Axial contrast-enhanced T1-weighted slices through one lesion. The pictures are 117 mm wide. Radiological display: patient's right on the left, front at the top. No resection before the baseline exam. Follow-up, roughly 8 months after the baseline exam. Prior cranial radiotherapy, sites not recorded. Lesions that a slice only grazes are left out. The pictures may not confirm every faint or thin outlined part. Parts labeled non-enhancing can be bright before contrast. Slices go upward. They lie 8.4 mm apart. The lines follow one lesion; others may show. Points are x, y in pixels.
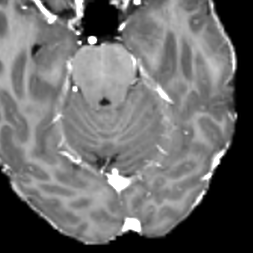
Slice 1: the lesion has no outline here.
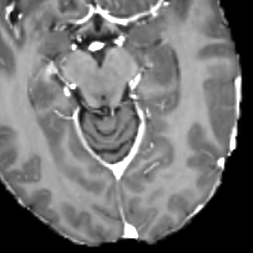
Slice 2: 66 mm from end to end in two parts, parts at (165, 234) and (214, 188).
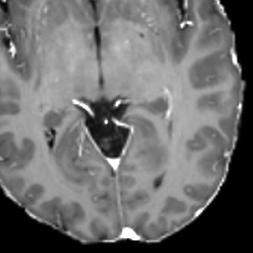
Slice 3: 76 mm from end to end in six parts, largest parts at (215, 192) and (239, 113) and (241, 96).
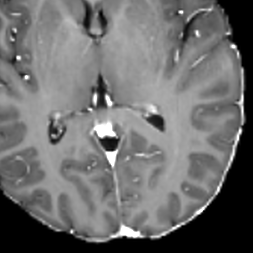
Slice 4: 87 mm from end to end in five parts, largest parts at (184, 220) and (235, 147) and (240, 102).
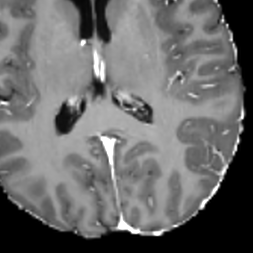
Slice 5: 70 mm from end to end in four parts, largest parts at (179, 223) and (215, 188) and (225, 169).
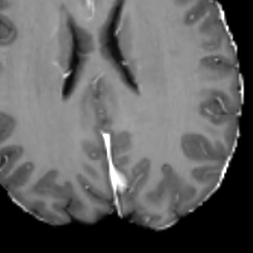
Slice 6: 82 mm from end to end in four parts, largest parts at (159, 228) and (221, 174) and (240, 78).
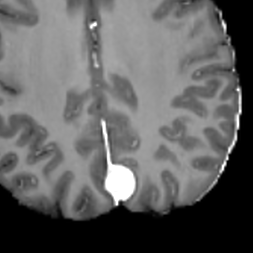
Slice 7: 54 mm from end to end in three parts, parts at (199, 197) and (214, 181) and (239, 96).
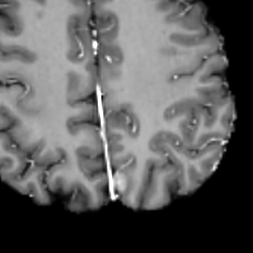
Slice 8: the lesion has no outline here.
- The images show a thin, surface-based enhancing metastasis over the left cerebral hemisphere.
- It extends over 87 mm in the axial plane and 57 mm in height; volume 4.3 mL.